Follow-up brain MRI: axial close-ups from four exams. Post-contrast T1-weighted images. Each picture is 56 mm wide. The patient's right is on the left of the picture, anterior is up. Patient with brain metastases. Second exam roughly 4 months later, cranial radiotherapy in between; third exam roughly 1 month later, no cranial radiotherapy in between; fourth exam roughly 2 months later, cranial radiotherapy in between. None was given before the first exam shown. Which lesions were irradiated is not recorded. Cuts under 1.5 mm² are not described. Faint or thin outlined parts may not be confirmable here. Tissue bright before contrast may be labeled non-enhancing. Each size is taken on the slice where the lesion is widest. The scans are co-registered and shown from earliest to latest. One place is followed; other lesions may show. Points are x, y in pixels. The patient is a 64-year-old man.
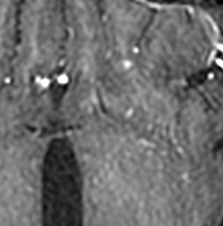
First exam: 4 mm, 0.02 mL, (127, 64).
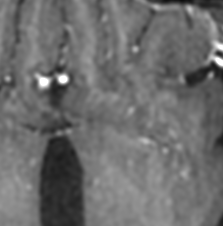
Second exam: no lesion outlined at this place.
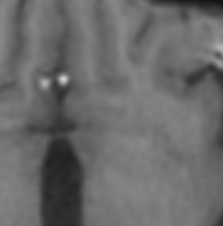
Third exam: no lesion outlined at this place.
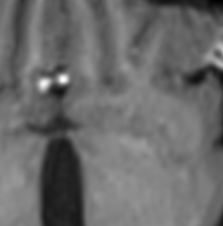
Fourth exam: no lesion outlined at this place.
A metastasis in the left frontal lobe is followed. On the second exam, it is no longer outlined (previously 4 mm). On the third exam, it still has no outline. On the fourth exam, it still has no outline.